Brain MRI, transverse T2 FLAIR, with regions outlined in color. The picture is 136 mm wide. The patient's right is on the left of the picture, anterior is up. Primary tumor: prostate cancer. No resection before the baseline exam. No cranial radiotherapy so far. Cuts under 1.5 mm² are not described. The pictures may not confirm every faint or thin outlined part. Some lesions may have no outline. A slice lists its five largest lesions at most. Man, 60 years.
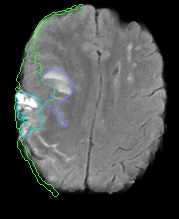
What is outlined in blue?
FLAIR-bright signal (edema), covering 4.6 cm² of this slice.
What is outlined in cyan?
The part labeled non-enhancing, 34 × 20 mm.
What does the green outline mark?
A lesion over the right frontoparietal region measures 147 mm from end to end in five parts.